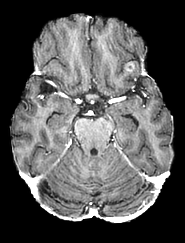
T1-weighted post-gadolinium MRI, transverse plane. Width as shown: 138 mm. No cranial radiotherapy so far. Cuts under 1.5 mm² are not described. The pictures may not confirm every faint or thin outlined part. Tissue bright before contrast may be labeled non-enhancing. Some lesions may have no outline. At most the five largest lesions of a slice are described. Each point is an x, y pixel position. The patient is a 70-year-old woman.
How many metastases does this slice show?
One: 9 × 8 mm in the left frontal lobe.
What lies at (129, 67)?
An enhancing nodule, 9 × 8 mm, lies in the left frontal lobe. A non-enhancing core lies within it.
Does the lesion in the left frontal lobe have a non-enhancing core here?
Yes, a non-enhancing core is outlined in it.